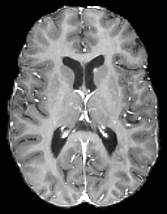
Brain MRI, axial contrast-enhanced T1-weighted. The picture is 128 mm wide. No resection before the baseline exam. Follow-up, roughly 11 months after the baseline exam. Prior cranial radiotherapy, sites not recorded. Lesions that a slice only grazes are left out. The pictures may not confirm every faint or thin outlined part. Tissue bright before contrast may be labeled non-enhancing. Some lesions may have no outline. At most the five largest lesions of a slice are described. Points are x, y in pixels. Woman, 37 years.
Findings: There is a metastatic lesion in the right parieto-occipital region, measuring 9 × 5 mm. It has a part labeled non-enhancing. Location in the picture: (58, 193). An enhancing metastasis in the left cerebral hemisphere measures 2 mm. Location in the picture: (94, 68). A lesion, 2 mm, lies in the left cerebral hemisphere. Its enhancement is faint at this level. In the picture: (120, 149).
Impression: Multiple brain metastases.